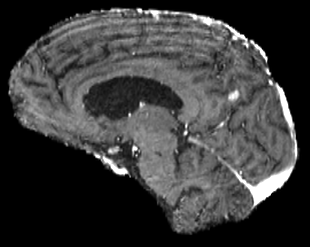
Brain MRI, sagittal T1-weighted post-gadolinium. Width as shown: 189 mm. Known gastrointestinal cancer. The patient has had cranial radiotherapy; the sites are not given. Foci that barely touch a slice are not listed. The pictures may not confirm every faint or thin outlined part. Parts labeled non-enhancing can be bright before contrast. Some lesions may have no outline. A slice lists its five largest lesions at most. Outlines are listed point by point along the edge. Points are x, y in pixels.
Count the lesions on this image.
One: 9 × 7 mm in the right parietal lobe.
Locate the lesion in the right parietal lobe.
Outline 236,89 240,91 240,97 237,101 229,102 228,93 231,93.
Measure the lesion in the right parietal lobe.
About 9 × 7 mm.